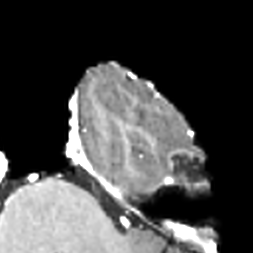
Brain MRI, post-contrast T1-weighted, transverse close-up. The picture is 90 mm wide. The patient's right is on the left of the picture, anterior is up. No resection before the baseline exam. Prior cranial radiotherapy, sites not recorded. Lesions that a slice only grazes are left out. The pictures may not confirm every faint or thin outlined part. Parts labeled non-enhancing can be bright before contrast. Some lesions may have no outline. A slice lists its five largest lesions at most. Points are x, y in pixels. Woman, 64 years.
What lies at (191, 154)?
Enhancing tissue at the cavity margin, 18 mm from end to end in two parts, lies over the left temporal region.